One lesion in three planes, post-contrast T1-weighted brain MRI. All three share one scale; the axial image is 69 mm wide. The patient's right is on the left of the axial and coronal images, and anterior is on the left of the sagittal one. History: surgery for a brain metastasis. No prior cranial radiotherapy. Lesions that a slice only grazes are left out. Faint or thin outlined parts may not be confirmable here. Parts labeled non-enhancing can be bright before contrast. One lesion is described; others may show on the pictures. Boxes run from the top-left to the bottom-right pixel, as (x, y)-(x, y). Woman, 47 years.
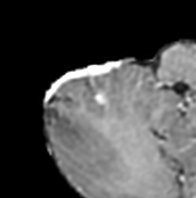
Axial: 5 × 4 mm, box (95, 92)-(107, 106).
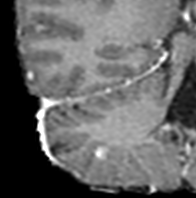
Coronal: 6 × 5 mm, box (95, 146)-(107, 161).
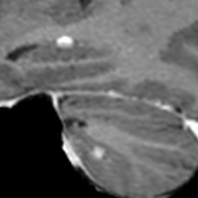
Sagittal: 8 × 5 mm, box (91, 141)-(108, 161).
Findings: The images show an enhancing lesion in the right cerebellar hemisphere. It measures 5 × 4 mm in the axial plane and 7 mm in total height, with a volume of 0.07 mL.